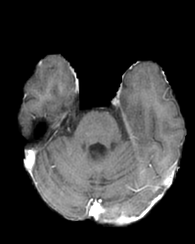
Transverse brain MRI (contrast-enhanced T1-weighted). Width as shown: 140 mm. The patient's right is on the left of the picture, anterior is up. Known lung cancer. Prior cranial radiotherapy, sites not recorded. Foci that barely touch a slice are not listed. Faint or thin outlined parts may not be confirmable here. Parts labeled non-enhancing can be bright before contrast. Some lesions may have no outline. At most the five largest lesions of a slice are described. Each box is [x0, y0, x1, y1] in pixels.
Postoperative cavity near the tentorium on the left, 7 × 6 mm. Position: box [133, 190, 142, 198].